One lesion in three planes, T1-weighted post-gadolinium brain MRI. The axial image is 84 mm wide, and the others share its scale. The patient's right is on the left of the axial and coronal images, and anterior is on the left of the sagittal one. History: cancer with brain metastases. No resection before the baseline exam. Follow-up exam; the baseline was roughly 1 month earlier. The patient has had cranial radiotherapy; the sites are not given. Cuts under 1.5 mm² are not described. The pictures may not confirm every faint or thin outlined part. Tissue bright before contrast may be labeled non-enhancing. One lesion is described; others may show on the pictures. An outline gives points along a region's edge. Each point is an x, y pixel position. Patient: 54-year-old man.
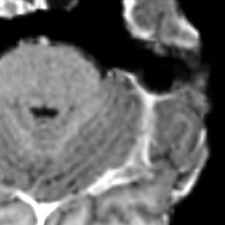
Axial: 43 × 18 mm, outline (149, 96) (157, 103) (157, 132) (153, 136) (151, 146) (147, 149) (147, 156) (155, 165) (147, 166) (143, 170) (139, 170) (136, 166) (130, 166) (122, 175) (136, 179) (130, 179) (126, 185) (115, 185) (113, 188) (104, 190) (101, 194) (90, 194) (89, 185) (93, 182) (99, 182) (105, 171) (117, 169) (123, 159) (132, 151) (132, 148) (137, 146) (141, 133) (141, 109) (145, 106) (145, 101).
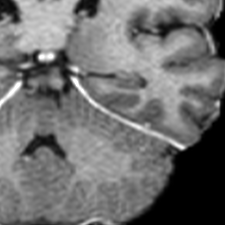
Coronal: 44 × 6 mm, outline (79, 87) (83, 87) (99, 104) (108, 108) (117, 115) (120, 115) (125, 119) (138, 123) (152, 130) (161, 132) (166, 136) (169, 136) (172, 139) (179, 141) (181, 146) (175, 147) (164, 140) (160, 140) (148, 136) (137, 129) (124, 125) (121, 121) (113, 116) (104, 115) (104, 113) (99, 108) (95, 106) (91, 106) (89, 102) (84, 99) (82, 94) (78, 90).
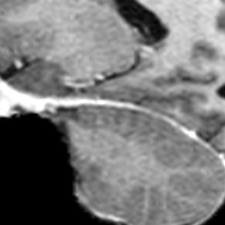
Sagittal: 54 × 8 mm in three parts, parts at outline (59, 95) (97, 95) (105, 98) (117, 98) (128, 104) (151, 108) (152, 114) (155, 117) (139, 112) (136, 108) (123, 108) (121, 106) (97, 106) (94, 104) (58, 106) (55, 97) and outline (160, 117) (170, 117) (172, 122) (166, 123) and outline (181, 128) (189, 128) (195, 132) (194, 134) (185, 134) (180, 130).
- There is an enhancing mass near the tentorium on the left.
- Overall size: 43 × 18 mm axially, 22 mm craniocaudally; volume 2.4 mL.